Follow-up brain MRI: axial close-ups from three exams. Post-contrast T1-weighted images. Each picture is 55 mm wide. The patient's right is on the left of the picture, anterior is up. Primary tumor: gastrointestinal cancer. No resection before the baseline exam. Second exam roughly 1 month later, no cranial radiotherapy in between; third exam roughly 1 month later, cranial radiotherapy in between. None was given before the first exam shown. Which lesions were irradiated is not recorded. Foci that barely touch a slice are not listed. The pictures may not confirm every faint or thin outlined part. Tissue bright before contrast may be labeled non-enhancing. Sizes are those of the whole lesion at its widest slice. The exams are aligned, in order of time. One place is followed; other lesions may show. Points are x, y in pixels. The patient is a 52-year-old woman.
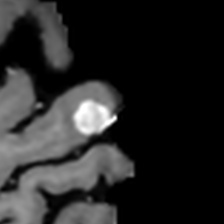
First exam: 10 × 10 mm, 0.33 mL, (90, 117).
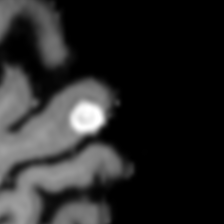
Second exam: 10 × 9 mm, 0.31 mL, (87, 117).
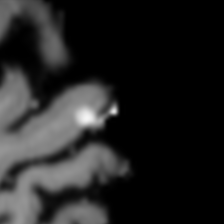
Third exam: 6 × 5 mm, 0.09 mL, (85, 117).
A lesion in the left frontoparietal region is followed. On the second exam, it shows no clear change in size (10 mm, previously 10 mm). On the third exam, it decreased from 10 to 6 mm.